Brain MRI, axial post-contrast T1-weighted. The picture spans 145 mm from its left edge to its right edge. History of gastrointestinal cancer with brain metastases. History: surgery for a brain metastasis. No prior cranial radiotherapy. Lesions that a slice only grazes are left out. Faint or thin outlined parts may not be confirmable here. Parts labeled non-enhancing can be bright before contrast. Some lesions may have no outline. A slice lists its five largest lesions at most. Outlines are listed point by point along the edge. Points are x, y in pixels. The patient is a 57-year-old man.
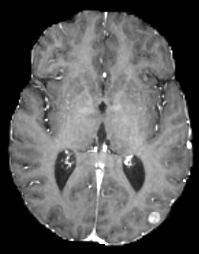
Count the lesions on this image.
One: 11 × 10 mm in the left parieto-occipital region.
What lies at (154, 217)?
A metastasis, 11 × 10 mm, lies in the left parieto-occipital region.